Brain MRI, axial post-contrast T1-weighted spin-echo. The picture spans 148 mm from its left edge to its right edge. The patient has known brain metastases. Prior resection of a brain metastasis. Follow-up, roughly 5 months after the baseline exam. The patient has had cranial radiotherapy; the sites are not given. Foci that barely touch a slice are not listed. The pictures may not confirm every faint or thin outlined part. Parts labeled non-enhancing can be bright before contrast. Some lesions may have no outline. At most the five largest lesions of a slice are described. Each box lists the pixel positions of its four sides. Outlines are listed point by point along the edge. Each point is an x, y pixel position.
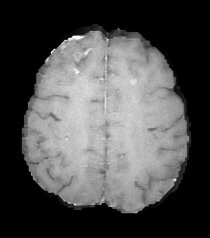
A resection cavity of 11 × 7 mm lies in the right frontal lobe. Position: parts at outline (85, 58) (87, 59) (80, 67) (82, 72) (80, 73) (75, 62) (78, 63) (81, 59) and outline (84, 50) (87, 50) (87, 52) (86, 54) (82, 56) (82, 52). There is enhancement along the surgical cavity in the right frontal lobe, measuring 21 × 8 mm in three parts. It barely stands out from the surrounding brain here. In the picture: parts at outline (75, 55) (81, 57) (78, 62) (75, 60) and outline (75, 69) (77, 71) (79, 71) (77, 75) (75, 75) and outline (88, 50) (91, 50) (89, 53) (89, 54) (86, 56) (86, 53) (87, 52) (87, 51). A lesion in the left frontal lobe measures 5 mm. It barely stands out from the surrounding brain here. Position: box left=131, top=80, right=136, bottom=86.